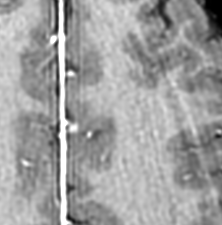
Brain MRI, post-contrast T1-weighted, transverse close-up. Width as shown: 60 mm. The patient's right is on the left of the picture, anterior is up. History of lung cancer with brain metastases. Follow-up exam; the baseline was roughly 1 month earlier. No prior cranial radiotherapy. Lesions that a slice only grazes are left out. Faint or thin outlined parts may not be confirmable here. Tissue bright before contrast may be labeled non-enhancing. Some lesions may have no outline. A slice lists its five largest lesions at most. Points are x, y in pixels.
An enhancing nodule in the paramedian frontal region measures 4 mm. In the picture: (73, 127).